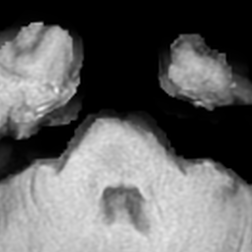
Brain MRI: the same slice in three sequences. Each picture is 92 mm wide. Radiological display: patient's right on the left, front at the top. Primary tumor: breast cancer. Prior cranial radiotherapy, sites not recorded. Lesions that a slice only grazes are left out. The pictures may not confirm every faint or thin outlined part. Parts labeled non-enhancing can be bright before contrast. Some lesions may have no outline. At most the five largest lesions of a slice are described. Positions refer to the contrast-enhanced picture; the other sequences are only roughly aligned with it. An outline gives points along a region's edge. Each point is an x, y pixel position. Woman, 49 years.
Pre-contrast T1-weighted image.
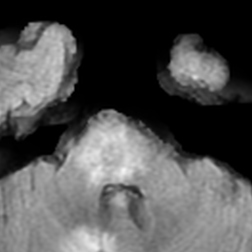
FLAIR image.
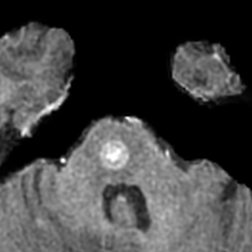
Contrast-enhanced T1-weighted image.
A metastasis, 12 × 12 mm, lies in the brainstem. Surrounding edema measures 27 × 25 mm on this slice. Location in the picture: outline 109,141 123,141 130,150 130,162 117,171 103,166 99,158 101,146.